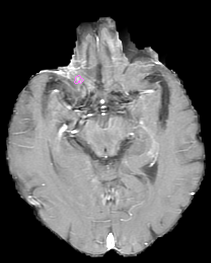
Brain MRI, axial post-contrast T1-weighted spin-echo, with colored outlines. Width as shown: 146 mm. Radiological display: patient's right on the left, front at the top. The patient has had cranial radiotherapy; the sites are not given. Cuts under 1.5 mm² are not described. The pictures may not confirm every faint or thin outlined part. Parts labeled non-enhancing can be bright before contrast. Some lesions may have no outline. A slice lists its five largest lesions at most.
Magenta: tumor.
- A faint lesion in the right frontal lobe measures 6 × 5 mm.